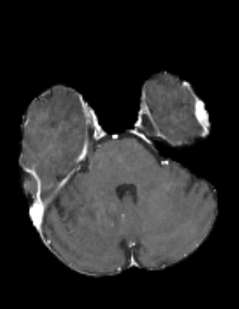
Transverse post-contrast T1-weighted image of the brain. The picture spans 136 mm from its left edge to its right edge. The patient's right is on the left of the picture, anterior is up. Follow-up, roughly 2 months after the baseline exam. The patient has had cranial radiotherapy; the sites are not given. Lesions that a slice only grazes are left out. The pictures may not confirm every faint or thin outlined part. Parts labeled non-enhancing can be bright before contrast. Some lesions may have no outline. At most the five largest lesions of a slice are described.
Findings: A sheet-like enhancing lesion over the left temporal region measures 22 mm long and up to 7 mm thick.
Impression: Plaque-like enhancing deposit over the left temporal region.